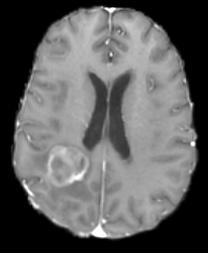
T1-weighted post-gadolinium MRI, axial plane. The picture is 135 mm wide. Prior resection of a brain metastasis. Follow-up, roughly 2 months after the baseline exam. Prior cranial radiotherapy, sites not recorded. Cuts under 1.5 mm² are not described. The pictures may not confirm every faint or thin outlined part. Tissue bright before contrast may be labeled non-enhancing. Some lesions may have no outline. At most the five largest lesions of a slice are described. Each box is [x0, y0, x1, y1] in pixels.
- A metastasis in the right frontoparietal region measures 31 × 28 mm. It has a part labeled non-enhancing. Position: box [46, 146, 89, 188].